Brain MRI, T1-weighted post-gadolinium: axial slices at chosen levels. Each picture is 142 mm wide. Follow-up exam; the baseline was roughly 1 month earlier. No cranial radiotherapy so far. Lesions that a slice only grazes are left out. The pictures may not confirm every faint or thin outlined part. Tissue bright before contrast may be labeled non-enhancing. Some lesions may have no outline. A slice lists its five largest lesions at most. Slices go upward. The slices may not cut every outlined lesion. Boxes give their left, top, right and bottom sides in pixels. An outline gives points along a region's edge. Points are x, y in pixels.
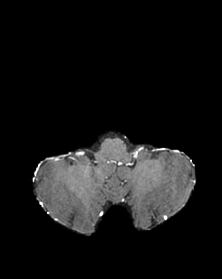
Slice 1: No lesion marked on this slice.
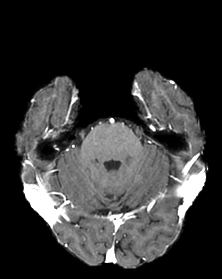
Slice 2: No metastasis is outlined at this level.
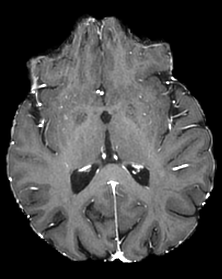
Slice 3: No metastasis recorded here.
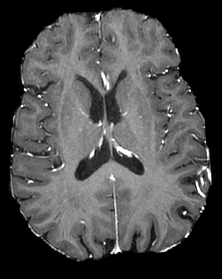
Slice 4: Faint lesion in the right parietal lobe, 6 × 3 mm, (80, 221).
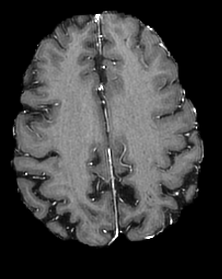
Slice 5: No metastasis recorded here.
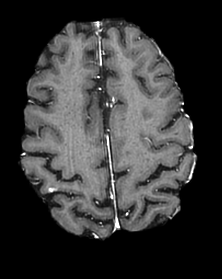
Slice 6: Metastasis in the right parietal lobe, 7 × 5 mm, (51, 189).
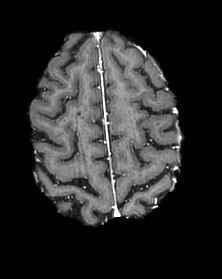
Slice 7: No metastasis recorded here.
{"metastases": "2, total 0.09 mL", "largest by volume": "7 × 5 mm in the right parietal lobe"}